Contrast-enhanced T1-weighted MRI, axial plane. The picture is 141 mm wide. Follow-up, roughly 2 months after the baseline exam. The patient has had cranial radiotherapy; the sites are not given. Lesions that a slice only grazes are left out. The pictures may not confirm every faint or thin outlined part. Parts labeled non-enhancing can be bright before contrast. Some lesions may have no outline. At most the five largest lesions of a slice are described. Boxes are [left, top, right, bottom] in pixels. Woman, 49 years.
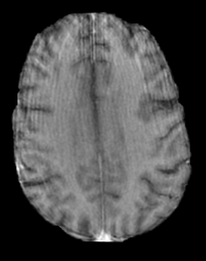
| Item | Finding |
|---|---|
| Cavity | in the right frontoparietal region, 17 × 8 mm; box [13, 119, 23, 143] |